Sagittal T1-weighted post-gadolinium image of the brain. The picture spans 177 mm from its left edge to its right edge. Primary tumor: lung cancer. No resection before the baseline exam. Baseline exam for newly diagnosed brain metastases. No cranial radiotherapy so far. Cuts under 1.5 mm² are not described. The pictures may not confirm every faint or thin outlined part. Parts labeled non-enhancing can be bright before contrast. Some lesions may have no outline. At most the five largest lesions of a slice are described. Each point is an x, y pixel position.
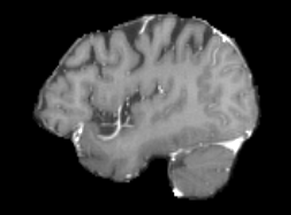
{"lesion 1": "thin, surface-based enhancing metastasis over the right parietal region, 30 mm from end to end in three parts; parts at (193, 16) and (213, 29) and (229, 38)"}